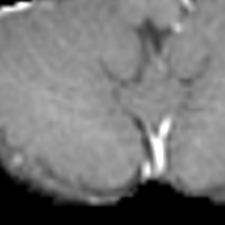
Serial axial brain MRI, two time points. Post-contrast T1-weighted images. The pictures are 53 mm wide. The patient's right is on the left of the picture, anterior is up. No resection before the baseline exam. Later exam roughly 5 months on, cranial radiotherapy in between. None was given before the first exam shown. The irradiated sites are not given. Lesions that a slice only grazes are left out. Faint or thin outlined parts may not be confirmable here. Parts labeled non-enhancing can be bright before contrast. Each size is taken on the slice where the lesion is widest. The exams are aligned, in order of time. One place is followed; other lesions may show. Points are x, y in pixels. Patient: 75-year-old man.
First exam: no lesion outlined at this place.
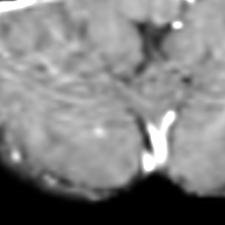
Second exam: 2 mm, 0.01 mL, (99, 133).
The images follow a metastasis in the right medial cerebellum. On the second exam, it has newly appeared (2 mm).